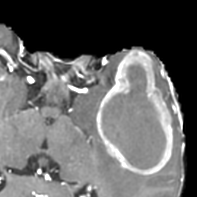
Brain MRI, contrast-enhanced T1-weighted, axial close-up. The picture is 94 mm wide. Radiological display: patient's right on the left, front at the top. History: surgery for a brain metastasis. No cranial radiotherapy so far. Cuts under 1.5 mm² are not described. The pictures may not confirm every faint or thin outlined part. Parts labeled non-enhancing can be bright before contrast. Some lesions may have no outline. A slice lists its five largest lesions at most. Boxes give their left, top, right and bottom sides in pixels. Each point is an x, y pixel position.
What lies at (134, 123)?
In the left cerebral hemisphere there is outlined tumor tissue touching the cavity, 61 × 36 mm. It has a part labeled non-enhancing.
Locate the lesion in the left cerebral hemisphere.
Box left=96, top=51, right=173, bottom=176.